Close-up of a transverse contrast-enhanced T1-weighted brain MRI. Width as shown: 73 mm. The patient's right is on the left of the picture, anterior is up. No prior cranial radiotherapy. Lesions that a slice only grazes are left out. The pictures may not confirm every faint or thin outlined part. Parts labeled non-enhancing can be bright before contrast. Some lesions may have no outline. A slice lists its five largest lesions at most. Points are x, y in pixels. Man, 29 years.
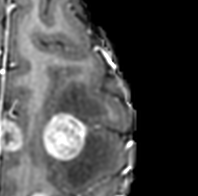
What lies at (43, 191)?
An enhancing metastasis in the left frontal lobe measures 8 × 4 mm in the part shown.